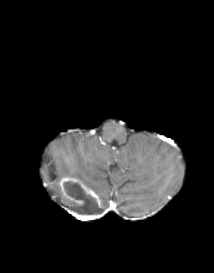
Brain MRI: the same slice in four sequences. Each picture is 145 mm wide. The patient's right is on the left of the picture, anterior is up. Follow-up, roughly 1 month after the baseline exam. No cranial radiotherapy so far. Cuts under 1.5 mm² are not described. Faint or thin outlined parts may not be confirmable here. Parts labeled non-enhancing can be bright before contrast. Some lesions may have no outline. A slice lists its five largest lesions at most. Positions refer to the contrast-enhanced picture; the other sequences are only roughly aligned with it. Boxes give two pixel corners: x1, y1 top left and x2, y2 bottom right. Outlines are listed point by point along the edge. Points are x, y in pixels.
T1-weighted post-gadolinium image.
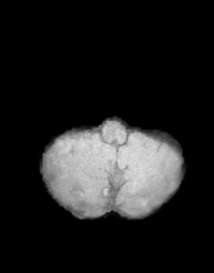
Pre-contrast T1-weighted image.
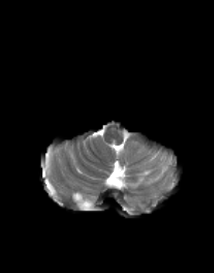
T2-weighted image.
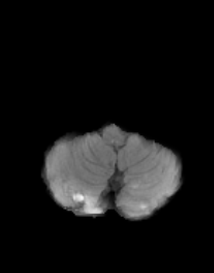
FLAIR image.
{"cavity": "in the right cerebellar hemisphere, 28 × 11 mm; box x1=63 y1=182 x2=98 y2=208", "lesion 1": "enhancing tissue at the cavity margin in the right cerebellar hemisphere, 34 mm long and up to 4 mm thick; outline 67,176 74,176 78,179 84,180 89,188 97,194 98,198 103,203 103,207 99,208 96,198 90,195 87,196 83,189 77,183 66,182 63,184 63,185 65,186 67,195 77,200 83,200 83,206 63,196 62,190 60,189 60,180 62,177 64,179"}